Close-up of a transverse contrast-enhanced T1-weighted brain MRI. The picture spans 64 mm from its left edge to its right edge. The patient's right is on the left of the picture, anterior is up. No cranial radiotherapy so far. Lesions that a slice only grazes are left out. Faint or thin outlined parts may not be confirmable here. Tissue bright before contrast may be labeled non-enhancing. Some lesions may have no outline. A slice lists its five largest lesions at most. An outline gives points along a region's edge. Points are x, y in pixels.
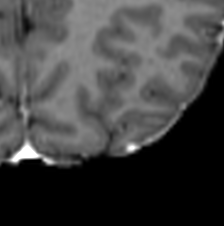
Findings: An enhancing nodule in the left parieto-occipital region measures 5 × 4 mm. In the picture: outline 127,142 137,142 142,148 128,154 124,149.
Impression: Enhancing nodule in the left parieto-occipital region.